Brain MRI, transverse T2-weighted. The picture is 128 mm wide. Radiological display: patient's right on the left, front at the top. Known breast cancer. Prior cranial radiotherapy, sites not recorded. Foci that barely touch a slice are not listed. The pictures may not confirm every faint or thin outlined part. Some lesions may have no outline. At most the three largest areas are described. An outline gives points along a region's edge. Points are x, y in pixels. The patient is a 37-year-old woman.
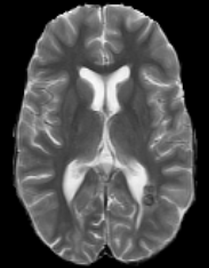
A lesion of 8 × 6 mm in the right parieto-occipital region has surrounding bright signal, in keeping with edema, over 16 × 12 mm. Extent of the bright signal: outline 74,229 80,230 81,234 80,243 78,245 78,254 69,255 65,251 65,247 63,246 63,238 65,234 71,232, leaving out outline 70,237 76,237 78,241 78,244 74,247 74,251 71,248 69,248. Edema of 13 × 8 mm surrounds a 2 mm lesion in the left cerebral hemisphere. Extent of the bright signal: outline 146,181 150,181 149,189 151,191 154,191 154,195 151,194 146,198 145,201 141,201 140,197 142,194 142,189. Edema of 5 × 4 mm is seen at this level, with no outlined lesion in it. Extent of the bright signal: outline 153,199 157,199 156,206 152,206.